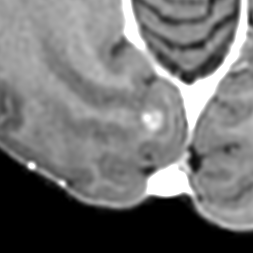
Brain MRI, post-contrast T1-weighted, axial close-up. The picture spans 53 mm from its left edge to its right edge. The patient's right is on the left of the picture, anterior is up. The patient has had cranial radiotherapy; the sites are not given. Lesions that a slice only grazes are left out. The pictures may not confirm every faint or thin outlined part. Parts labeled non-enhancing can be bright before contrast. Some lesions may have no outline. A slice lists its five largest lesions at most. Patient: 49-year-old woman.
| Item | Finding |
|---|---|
| Lesion 1 | enhancing metastasis near the tentorium on the right, 5 mm |